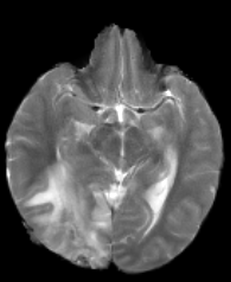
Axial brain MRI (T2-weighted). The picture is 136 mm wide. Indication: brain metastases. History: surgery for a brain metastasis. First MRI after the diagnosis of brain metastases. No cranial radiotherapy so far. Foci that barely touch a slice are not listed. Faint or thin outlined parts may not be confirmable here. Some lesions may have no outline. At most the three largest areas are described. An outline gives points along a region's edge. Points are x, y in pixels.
Findings: The surgical cavity in the right parieto-occipital region is bordered by 67 × 44 mm of bright signal, edema or treatment change. Extent of the bright signal: outline (57, 162) (87, 195) (90, 211) (95, 207) (95, 203) (89, 197) (89, 186) (103, 199) (108, 209) (111, 223) (110, 229) (102, 233) (102, 240) (110, 258) (103, 266) (96, 264) (95, 251) (85, 242) (77, 225) (75, 230) (67, 230) (55, 241) (48, 241) (37, 226) (37, 218) (47, 211) (25, 209) (27, 199) (45, 185) (47, 170). A further patch of bright signal, 10 × 6 mm, borders the same cavity. Extent of the bright signal: outline (75, 241) (80, 242) (82, 249) (87, 249) (88, 252) (87, 253) (78, 253) (77, 248) (75, 247). Edema of 5 × 4 mm is seen at this level, with no outlined lesion in it. Extent of the bright signal: outline (64, 242) (67, 242) (68, 243) (68, 248) (65, 250) (62, 250) (60, 246) (62, 245).
Impression: Perilesional edema.